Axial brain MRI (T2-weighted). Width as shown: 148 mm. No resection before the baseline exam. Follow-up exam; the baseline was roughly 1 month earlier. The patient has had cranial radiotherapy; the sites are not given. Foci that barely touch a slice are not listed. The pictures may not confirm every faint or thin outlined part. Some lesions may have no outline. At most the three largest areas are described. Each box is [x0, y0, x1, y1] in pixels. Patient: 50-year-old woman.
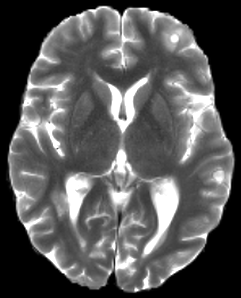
{"edema 1": "19 × 17 mm in the left frontal lobe; box [161, 26, 189, 53]", "edema 2": "20 × 12 mm in the right temporo-occipital region; box [50, 189, 70, 221]"}